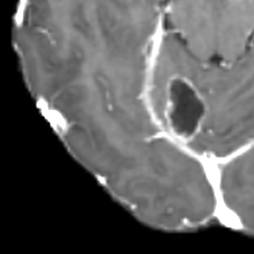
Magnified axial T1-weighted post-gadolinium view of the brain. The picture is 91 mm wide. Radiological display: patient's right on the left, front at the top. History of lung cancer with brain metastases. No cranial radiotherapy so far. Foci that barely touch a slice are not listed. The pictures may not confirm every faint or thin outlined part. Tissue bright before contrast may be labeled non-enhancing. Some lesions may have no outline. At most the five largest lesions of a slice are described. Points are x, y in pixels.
There is a surgical cavity in the right cerebellar hemisphere, 26 × 16 mm on this slice. Position: (185, 107).